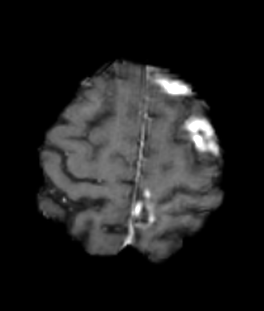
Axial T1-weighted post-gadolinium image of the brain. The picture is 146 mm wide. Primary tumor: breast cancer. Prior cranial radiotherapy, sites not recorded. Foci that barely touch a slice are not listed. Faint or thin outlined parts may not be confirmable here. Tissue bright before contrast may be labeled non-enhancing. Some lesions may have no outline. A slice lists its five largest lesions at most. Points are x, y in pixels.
{"lesions on this slice": 3, "lesion 1": "enhancing metastasis in the left frontoparietal region, 23 × 14 mm, non-enhancing center; (143, 210)", "lesion 2": "enhancing lesion in the left frontal lobe, 27 × 12 mm; (168, 85)", "lesion 3": "enhancing metastasis in the left frontal lobe, 28 × 17 mm, small non-enhancing parts; (201, 132)"}